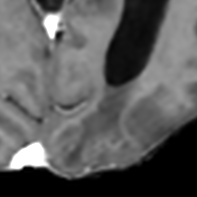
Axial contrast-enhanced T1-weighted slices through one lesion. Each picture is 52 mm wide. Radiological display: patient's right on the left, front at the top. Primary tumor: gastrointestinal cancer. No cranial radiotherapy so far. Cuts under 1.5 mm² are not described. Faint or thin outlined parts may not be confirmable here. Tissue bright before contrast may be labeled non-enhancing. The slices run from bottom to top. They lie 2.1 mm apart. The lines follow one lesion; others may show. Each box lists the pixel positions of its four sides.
Slice 1: the lesion has no outline here.
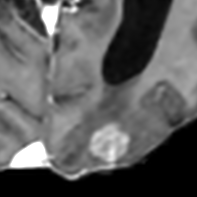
Slice 2: 12 × 11 mm, box left=87, top=121, right=130, bottom=164.
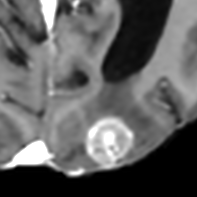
Slice 3: 15 × 14 mm, box left=84, top=116, right=135, bottom=169.
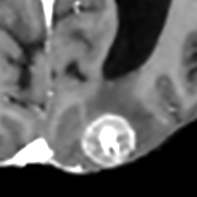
Slice 4: 16 × 15 mm, box left=81, top=111, right=138, bottom=169.
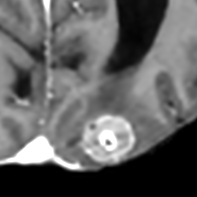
Slice 5: 15 × 14 mm, box left=81, top=113, right=137, bottom=164.
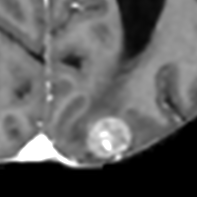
Slice 6: 14 × 14 mm, box left=84, top=116, right=135, bottom=161.
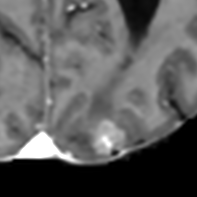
Slice 7: 10 × 10 mm, box left=92, top=119, right=127, bottom=156.
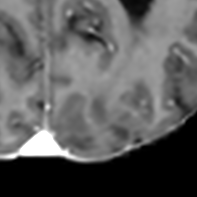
Slice 8: the lesion has no outline here.
The images show an enhancing lesion in the left occipital lobe. It measures 16 × 15 mm in the axial plane and 14 mm in total height, with a volume of 1.6 mL.